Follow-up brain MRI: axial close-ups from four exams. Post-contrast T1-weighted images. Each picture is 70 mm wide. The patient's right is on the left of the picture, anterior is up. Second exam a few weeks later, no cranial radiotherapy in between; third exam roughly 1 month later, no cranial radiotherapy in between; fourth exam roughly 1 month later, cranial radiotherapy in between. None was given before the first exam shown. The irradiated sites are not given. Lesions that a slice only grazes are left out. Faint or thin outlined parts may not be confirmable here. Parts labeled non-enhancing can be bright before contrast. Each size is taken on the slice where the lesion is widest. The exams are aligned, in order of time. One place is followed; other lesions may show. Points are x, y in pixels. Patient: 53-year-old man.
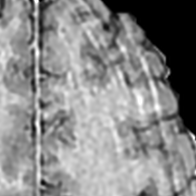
First exam: 4 mm, 0.02 mL, (45, 114).
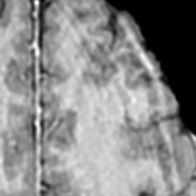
Second exam: 4 mm, 0.01 mL, faint, (49, 113).
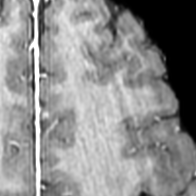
Third exam: 4 mm, 0.02 mL, (45, 114).
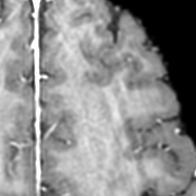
Fourth exam: no lesion outlined at this place.
A lesion in the paramedian frontal region is followed. On the second exam, it measures 4 mm, previously 4 mm (volume 0.02 to 0.01 mL). On the third exam, it measures 4 mm, previously 4 mm (volume 0.01 to 0.02 mL). On the fourth exam, it is no longer outlined (previously 4 mm).